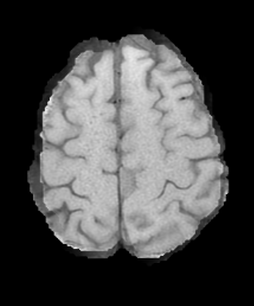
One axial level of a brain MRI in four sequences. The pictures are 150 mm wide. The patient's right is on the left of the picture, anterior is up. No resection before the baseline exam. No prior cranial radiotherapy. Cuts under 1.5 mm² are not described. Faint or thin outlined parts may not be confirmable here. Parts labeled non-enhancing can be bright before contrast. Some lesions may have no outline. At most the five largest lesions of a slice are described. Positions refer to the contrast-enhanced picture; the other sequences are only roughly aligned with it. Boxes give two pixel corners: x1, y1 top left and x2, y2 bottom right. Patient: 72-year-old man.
Unenhanced T1-weighted image.
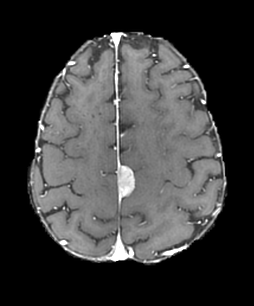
T1-weighted post-gadolinium image.
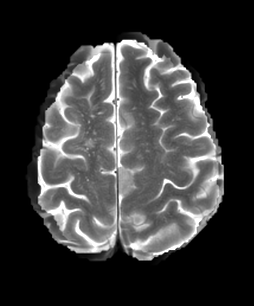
T2-weighted image.
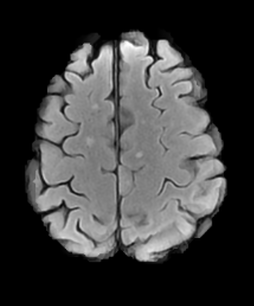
FLAIR image.
{"lesion 1": "enhancing metastasis in the left frontoparietal region, 19 × 12 mm, no edema outlined; box x1=117 y1=166 x2=135 y2=197"}